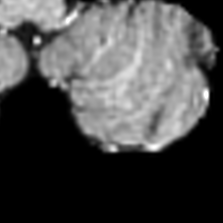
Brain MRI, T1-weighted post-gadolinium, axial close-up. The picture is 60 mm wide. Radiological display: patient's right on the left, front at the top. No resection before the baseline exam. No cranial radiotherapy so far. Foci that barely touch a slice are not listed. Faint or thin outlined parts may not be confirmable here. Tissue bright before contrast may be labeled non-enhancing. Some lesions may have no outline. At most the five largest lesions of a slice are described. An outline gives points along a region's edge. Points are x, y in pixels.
{"lesion 1": "metastatic lesion in the left cerebellar hemisphere, 12 × 11 mm, with a part labeled non-enhancing; outline 135,87 148,87 157,93 155,111 143,126 133,125 116,110 117,99"}